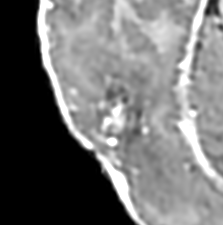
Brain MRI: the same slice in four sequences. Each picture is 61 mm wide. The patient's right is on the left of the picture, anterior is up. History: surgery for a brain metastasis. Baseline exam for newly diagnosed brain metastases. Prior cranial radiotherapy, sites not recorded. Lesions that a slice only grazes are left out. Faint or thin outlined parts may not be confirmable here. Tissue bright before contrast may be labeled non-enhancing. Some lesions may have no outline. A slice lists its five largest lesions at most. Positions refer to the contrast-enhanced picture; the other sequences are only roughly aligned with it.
T1-weighted post-gadolinium image.
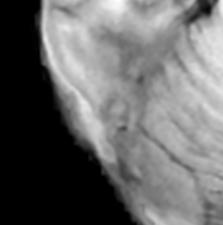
Unenhanced T1-weighted image.
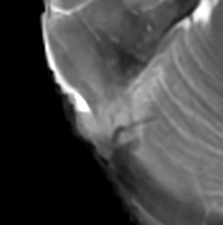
T2-weighted image.
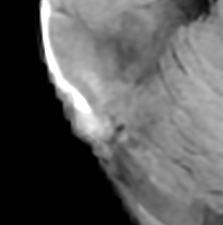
FLAIR image.
Findings: There is enhancing tissue at the cavity margin in the right temporal lobe, measuring 7 × 4 mm.
Impression: Enhancing tissue at the cavity margin in the right temporal lobe.